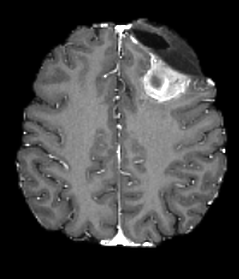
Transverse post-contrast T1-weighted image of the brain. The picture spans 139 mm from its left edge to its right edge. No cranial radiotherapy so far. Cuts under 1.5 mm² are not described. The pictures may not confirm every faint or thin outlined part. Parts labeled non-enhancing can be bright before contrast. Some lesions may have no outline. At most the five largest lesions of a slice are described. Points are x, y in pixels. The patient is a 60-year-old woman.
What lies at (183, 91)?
Enhancement along the surgical cavity in the left frontal lobe measures 6 × 3 mm.
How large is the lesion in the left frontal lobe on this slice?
About 6 × 3 mm.
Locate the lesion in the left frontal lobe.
(183, 91).